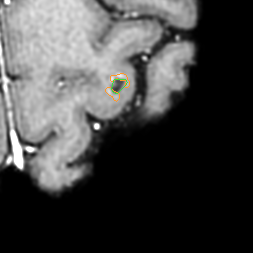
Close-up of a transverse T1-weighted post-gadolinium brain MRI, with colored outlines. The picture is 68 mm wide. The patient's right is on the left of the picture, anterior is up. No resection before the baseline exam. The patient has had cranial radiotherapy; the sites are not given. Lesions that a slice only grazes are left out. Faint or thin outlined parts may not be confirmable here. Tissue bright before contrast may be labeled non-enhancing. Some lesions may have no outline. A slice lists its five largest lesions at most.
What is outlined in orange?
Enhancing tissue at the cavity margin, 8 × 6 mm in two parts, lies in the left frontoparietal region.
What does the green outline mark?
There is a surgical cavity in the left frontoparietal region, 5 mm on this slice.